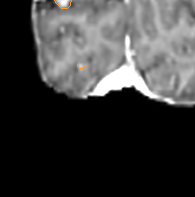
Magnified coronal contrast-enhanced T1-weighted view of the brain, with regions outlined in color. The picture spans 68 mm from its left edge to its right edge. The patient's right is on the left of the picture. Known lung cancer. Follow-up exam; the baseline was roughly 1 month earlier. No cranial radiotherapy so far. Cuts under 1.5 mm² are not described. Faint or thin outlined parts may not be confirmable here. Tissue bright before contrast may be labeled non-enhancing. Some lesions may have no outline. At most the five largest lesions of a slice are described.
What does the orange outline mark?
In the right parieto-occipital region there is an enhancing metastasis, 6 × 3 mm in the part shown. Near the tentorium on the right there is a metastasis, 2 mm.